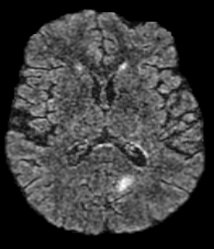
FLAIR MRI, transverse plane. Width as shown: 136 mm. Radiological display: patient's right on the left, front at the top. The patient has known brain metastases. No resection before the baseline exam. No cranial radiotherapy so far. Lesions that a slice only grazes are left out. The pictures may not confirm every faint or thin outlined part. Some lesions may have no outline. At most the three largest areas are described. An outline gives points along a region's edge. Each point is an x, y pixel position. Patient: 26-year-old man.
- A lesion of 6 × 5 mm in the left parietal lobe has surrounding bright signal, in keeping with edema, over 14 × 9 mm. Extent of the bright signal: outline (126, 175) (131, 175) (134, 177) (135, 184) (128, 185) (124, 190) (124, 192) (120, 193) (117, 191) (116, 188) (117, 182) (120, 178).